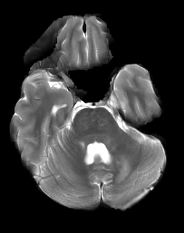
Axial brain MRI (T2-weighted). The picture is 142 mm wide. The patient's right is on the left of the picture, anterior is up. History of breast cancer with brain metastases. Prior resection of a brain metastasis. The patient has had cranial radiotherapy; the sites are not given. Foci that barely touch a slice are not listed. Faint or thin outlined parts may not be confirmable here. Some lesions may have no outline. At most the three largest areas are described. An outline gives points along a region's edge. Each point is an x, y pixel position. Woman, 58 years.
{"edema 1": "21 × 13 mm near the tentorium on the left; outline (121, 154) (125, 154) (128, 157) (131, 166) (130, 168) (131, 169) (129, 175) (125, 180) (121, 181) (119, 180) (119, 175) (121, 173) (121, 171) (125, 169) (126, 165) (124, 163) (122, 163) (121, 165) (117, 166) (115, 160) (116, 156)"}